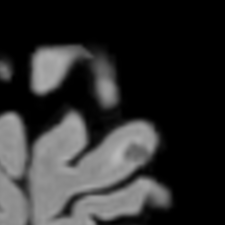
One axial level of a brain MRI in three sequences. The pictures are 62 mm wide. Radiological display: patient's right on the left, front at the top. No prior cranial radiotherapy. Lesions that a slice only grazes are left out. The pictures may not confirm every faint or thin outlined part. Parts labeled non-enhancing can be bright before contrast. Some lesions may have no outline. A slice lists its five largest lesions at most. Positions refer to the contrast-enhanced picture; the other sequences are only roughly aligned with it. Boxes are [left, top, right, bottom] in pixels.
T2 FLAIR image.
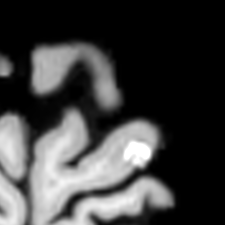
Unenhanced T1-weighted image.
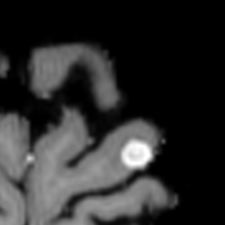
Contrast-enhanced T1-weighted image.
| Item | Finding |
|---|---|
| Lesion 1 | enhancing lesion in the left frontoparietal region, 10 × 9 mm, edema 11 × 6 mm beside it; box [121, 139, 152, 170] |